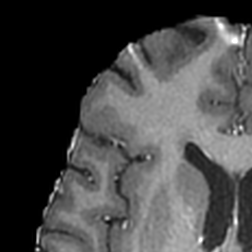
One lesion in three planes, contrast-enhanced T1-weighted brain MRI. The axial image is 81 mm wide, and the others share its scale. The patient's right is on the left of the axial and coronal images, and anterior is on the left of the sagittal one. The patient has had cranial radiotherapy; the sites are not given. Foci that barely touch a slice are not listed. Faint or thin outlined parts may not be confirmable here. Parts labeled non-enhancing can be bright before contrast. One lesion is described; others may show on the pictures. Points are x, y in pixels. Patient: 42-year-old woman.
Axial: 6 × 3 mm, (131, 51).
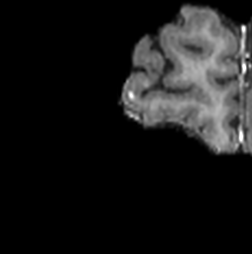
Coronal: 3 mm, (131, 96).
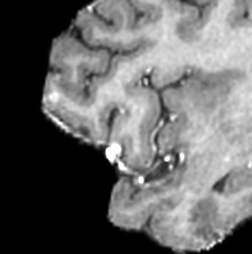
Sagittal: 4 mm, (54, 95).
The images show an enhancing lesion in the right frontal lobe. Overall size: 6 × 3 mm axially, 6 mm craniocaudally; volume 0.02 mL.